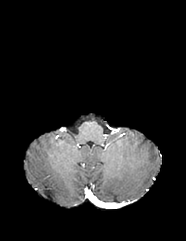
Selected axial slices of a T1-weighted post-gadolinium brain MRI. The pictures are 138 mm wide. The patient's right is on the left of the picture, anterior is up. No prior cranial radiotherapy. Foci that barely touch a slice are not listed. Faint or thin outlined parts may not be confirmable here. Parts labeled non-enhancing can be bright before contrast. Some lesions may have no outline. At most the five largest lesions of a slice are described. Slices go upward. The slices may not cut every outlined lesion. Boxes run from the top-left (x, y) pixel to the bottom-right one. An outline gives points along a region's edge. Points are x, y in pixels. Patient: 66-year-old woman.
Slice 1: No metastasis is outlined at this level.
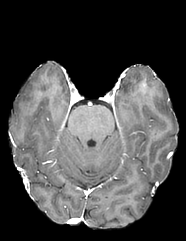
Slice 2: No metastasis is outlined at this level.
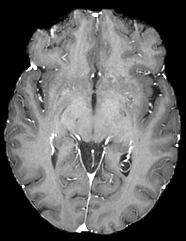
Slice 3: No lesion marked on this slice.
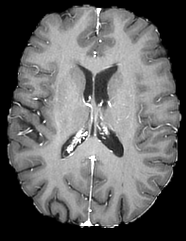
Slice 4: No metastasis recorded here.
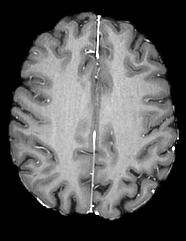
Slice 5: No lesion marked on this slice.
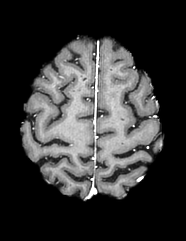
Slice 6: No lesion marked on this slice.
The exam has no outlined metastasis.